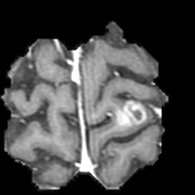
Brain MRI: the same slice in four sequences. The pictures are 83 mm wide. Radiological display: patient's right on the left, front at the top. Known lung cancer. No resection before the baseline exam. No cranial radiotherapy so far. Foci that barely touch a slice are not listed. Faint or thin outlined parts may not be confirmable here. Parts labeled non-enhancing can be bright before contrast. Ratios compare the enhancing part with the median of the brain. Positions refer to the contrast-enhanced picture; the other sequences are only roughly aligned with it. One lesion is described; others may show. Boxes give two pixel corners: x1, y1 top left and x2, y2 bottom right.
T1-weighted post-gadolinium image.
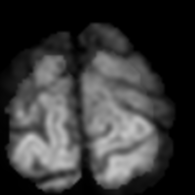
Diffusion-weighted image.
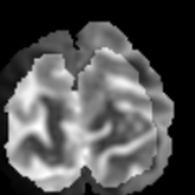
ADC map.
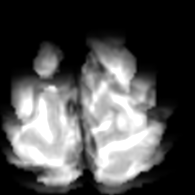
Susceptibility-weighted image.
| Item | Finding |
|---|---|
| Lesion | enhancing lesion in the left frontoparietal region, 17 × 12 mm, with a part labeled non-enhancing; box x1=112 y1=99 x2=149 y2=129 |
| ADC | ratio 1.5 |